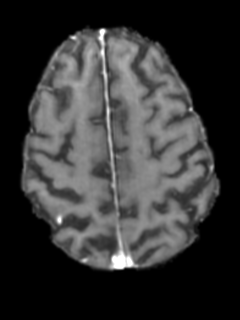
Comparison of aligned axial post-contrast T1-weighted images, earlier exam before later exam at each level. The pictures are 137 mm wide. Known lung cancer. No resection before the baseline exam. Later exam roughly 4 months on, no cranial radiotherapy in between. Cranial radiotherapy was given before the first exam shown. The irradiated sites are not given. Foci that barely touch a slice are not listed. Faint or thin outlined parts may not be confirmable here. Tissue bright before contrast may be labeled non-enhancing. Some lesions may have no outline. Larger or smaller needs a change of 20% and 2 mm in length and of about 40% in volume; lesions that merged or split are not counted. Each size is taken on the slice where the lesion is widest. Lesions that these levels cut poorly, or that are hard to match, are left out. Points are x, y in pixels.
Level 1, earlier: lesion in the right parietal lobe, 7 mm, (59, 220).
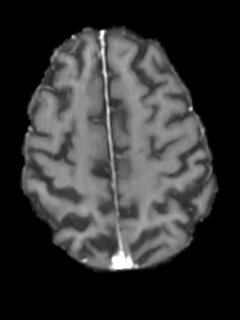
Level 1, later: the lesion in the right parietal lobe is not outlined any more (7 mm before).
Outlined metastases on the whole exam: one earlier, none now. Their volume is 0 mL, previously 0.10 mL. Among the lesions described: one no longer outlined.